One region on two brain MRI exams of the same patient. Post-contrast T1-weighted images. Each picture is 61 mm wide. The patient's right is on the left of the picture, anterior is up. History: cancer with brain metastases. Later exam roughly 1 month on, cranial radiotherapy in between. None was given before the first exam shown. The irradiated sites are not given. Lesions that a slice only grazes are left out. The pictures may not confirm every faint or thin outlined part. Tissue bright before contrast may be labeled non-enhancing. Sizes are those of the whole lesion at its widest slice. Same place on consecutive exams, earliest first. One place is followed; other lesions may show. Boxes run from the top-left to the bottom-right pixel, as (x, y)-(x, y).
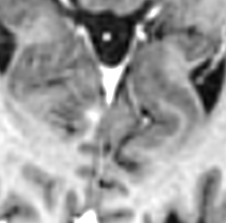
First exam: 6 × 5 mm, 0.07 mL, box (84, 105)-(103, 124).
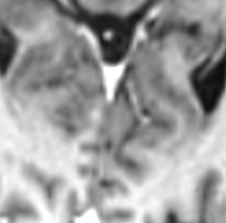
Second exam: 4 mm, 0.02 mL, box (87, 110)-(100, 121).
The images follow a lesion in the paramedian parieto-occipital region. On the second exam, it is smaller: 4 mm, previously 6 mm.